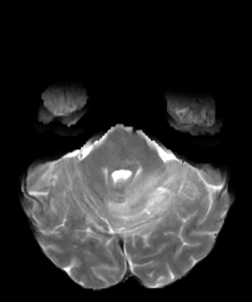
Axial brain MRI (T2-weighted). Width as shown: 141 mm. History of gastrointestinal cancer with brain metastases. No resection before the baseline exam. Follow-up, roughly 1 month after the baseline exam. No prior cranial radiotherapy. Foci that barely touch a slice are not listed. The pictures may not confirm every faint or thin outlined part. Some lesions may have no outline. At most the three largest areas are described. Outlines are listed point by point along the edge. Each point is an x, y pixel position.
{"edema 1": "47 × 26 mm in the left posterior fossa; outline (158, 166) (171, 166) (176, 171) (176, 188) (173, 193) (159, 190) (152, 197) (153, 202) (160, 208) (145, 226) (135, 229) (114, 227) (107, 214) (106, 199) (110, 195) (118, 198) (123, 194) (126, 183) (131, 182) (142, 171)"}